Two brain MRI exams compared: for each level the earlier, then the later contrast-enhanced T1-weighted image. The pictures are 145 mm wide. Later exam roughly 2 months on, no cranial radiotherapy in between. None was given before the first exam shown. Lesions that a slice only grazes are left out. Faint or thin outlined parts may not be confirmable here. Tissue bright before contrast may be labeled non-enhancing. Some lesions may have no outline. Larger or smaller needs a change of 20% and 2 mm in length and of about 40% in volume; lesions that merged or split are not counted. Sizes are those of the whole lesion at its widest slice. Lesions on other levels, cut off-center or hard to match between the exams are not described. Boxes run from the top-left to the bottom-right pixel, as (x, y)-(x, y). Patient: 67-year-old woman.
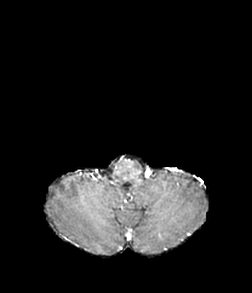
Level 1, earlier: lesion in the left cerebellar hemisphere, 4 mm, box (157, 233)-(162, 239).
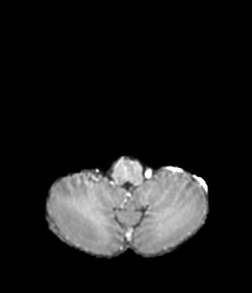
Level 1, later: the lesion in the left cerebellar hemisphere measures 3 mm, previously 4 mm (volume 0.009 to 0.004 mL), box (158, 233)-(161, 238).
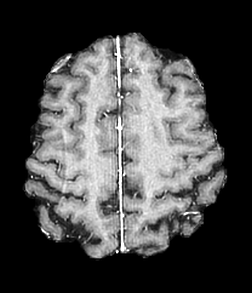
Level 2, earlier: lesion in the left frontoparietal region, 2 mm, faint, box (171, 156)-(173, 159).
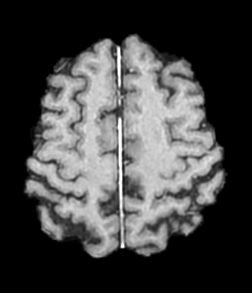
Level 2, later: the lesion in the left frontoparietal region has no outline now; it measured 2 mm.
Among the lesions described: one no longer outlined.